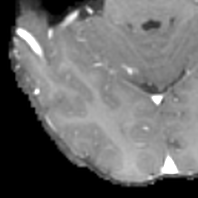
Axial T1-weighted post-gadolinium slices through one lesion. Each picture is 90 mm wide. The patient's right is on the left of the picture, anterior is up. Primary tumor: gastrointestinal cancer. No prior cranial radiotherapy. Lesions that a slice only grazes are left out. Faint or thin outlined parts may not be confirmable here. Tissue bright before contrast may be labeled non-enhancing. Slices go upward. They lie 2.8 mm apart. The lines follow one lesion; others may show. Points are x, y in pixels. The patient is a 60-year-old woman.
Slice 1: the lesion has no outline here.
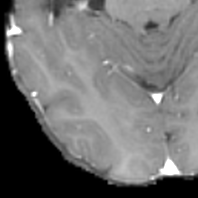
Slice 2: 16 × 8 mm in two parts, with a part labeled non-enhancing, parts at (122, 122) and (136, 132).
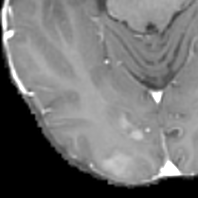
Slice 3: 19 × 11 mm, with a part labeled non-enhancing, (122, 123).
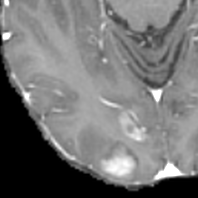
Slice 4: 18 × 13 mm, with a part labeled non-enhancing, (130, 128).
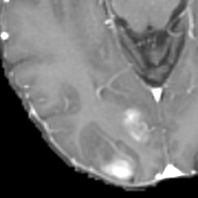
Slice 5: 18 × 13 mm, with a part labeled non-enhancing, (132, 119).
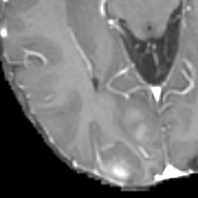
Slice 6: 15 × 8 mm in two parts, with a part labeled non-enhancing, parts at (131, 112) and (140, 131).
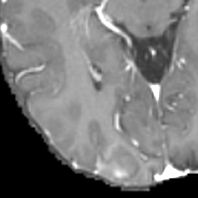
Slice 7: the lesion has no outline here.
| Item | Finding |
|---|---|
| Lesion | metastatic lesion in the right parieto-occipital region |
| Size | 19 × 11 mm axial, 14 mm high, 1.4 mL |
| Part labeled non-enhancing | 70% |